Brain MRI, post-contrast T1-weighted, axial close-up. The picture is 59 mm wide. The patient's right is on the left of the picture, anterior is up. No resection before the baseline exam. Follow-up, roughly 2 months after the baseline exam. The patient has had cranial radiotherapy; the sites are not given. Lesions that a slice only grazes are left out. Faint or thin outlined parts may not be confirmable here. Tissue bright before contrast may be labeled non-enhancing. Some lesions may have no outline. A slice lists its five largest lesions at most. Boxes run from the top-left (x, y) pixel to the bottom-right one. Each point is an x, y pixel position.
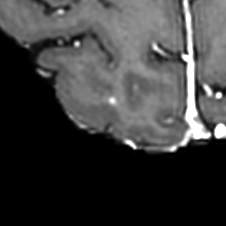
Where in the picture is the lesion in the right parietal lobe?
Box (107, 96) to (117, 106).
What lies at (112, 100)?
An enhancing lesion in the right parietal lobe measures 3 mm.